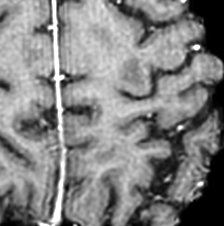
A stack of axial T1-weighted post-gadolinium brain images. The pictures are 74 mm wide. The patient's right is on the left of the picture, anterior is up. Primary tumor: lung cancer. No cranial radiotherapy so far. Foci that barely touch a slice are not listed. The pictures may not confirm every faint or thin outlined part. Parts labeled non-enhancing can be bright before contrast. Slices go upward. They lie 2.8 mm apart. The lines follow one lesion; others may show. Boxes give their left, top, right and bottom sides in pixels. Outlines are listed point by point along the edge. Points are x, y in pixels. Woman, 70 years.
Slice 1: the lesion has no outline here.
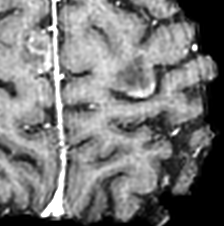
Slice 2: 9 × 3 mm, outline (151, 84) (155, 84) (155, 88) (148, 96) (130, 96) (129, 95) (129, 92) (143, 92).
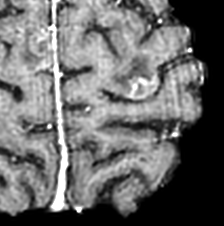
Slice 3: 11 × 8 mm, box left=128, top=76, right=157, bottom=99.
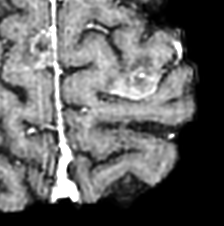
Slice 4: 16 × 11 mm, with a non-enhancing core, box left=113, top=67, right=159, bottom=101.
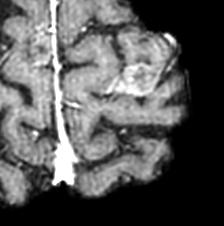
Slice 5: 15 × 12 mm, with a non-enhancing core, box left=115, top=62, right=159, bottom=96.
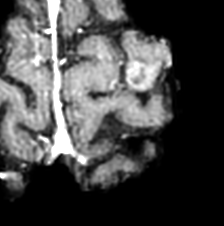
Slice 6: 12 × 12 mm, with a non-enhancing core, box left=123, top=60, right=157, bottom=92.
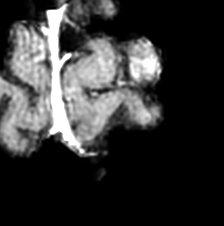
Slice 7: 10 × 8 mm, box left=128, top=57, right=155, bottom=82.
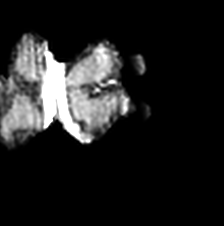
Slice 8: the lesion has no outline here.
The images show a metastasis in the left frontoparietal region. It measures 16 × 11 mm in the axial plane and 18 mm in total height, with a volume of 1.3 mL. The non-enhancing core makes up 12% of its volume.